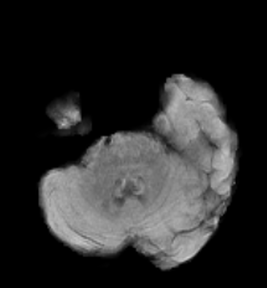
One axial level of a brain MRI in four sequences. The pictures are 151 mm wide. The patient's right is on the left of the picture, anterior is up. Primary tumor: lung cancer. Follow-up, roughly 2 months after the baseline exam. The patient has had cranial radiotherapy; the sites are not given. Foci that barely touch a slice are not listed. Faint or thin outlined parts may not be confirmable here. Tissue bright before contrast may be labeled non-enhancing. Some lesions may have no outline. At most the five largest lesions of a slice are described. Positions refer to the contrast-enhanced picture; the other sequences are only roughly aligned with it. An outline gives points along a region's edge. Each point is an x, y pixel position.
FLAIR image.
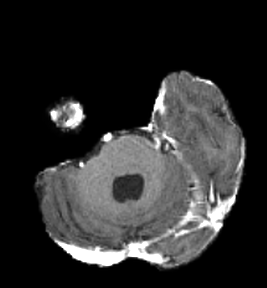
Post-contrast T1-weighted image.
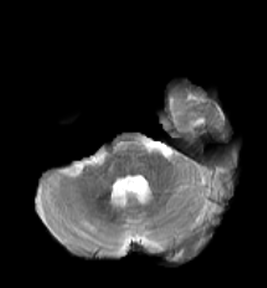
T2-weighted image.
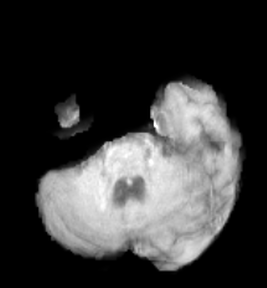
Unenhanced T1-weighted image.
Findings: A metastasis, 6 × 4 mm, lies in the left posterior fossa. There is no edema around it at this level. Position: outline 154,138 159,138 159,140 161,141 161,146 158,149 155,149 155,141.
Impression: Enhancing lesion in the left posterior fossa.